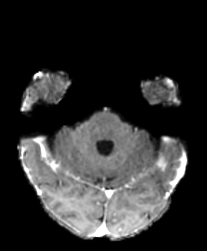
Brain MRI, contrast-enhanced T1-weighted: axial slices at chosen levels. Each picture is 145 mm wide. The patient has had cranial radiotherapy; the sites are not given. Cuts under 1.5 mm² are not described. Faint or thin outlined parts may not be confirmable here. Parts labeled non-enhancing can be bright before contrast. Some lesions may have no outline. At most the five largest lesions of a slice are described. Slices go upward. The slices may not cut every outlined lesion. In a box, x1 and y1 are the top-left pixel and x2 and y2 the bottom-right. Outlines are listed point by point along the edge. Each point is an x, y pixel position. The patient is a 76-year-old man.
Slice 1: No metastasis is outlined at this level.
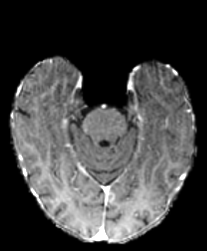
Slice 2: Metastasis near the midline, 9 × 8 mm.
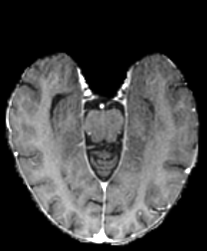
Slice 3: No metastasis is outlined at this level.
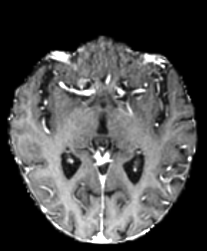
Slice 4: Enhancing nodule in the right cerebral hemisphere, 10 × 8 mm.
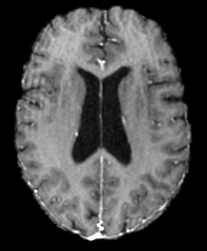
Slice 5: No lesion marked on this slice.
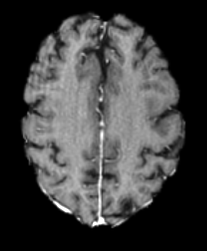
Slice 6: No metastasis is outlined at this level.
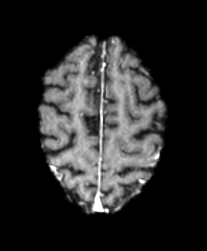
Slice 7: No metastasis is outlined at this level.
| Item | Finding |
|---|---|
| Metastases | 2, total 0.51 mL |
| Largest by volume | 10 × 8 mm in the right cerebral hemisphere |